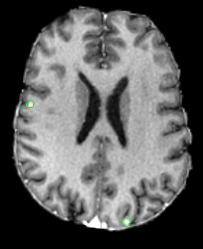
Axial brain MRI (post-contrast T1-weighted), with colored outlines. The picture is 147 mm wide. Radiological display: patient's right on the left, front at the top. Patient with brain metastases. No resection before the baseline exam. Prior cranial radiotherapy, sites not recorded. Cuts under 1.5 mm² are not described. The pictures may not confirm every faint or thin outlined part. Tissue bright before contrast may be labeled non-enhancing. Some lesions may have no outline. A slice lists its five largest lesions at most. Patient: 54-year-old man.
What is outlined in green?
In the right frontal lobe there is an enhancing metastasis, 5 × 5 mm. An enhancing nodule in the left parieto-occipital region measures 7 × 5 mm.